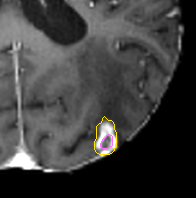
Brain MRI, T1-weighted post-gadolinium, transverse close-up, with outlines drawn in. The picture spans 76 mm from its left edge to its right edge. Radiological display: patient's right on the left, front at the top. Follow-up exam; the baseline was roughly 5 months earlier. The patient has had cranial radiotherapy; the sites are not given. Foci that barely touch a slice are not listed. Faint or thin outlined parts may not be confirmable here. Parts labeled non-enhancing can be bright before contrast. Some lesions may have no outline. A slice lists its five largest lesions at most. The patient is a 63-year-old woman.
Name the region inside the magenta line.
The non-enhancing core, 6 × 4 mm.
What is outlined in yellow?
A metastasis in the left parieto-occipital region measures 14 × 9 mm. A non-enhancing core lies within it.